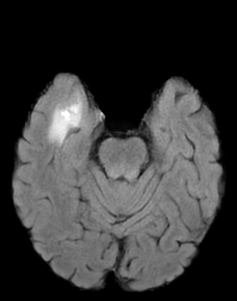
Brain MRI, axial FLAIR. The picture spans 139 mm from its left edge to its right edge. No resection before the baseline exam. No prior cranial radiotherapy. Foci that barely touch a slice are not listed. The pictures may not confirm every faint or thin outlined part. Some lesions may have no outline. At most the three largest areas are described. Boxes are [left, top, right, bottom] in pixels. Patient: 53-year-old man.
- A lesion of 10 × 4 mm in the right temporal lobe has surrounding bright signal, in keeping with edema, over 36 × 21 mm. Extent of the bright signal: box [46, 88, 87, 145].